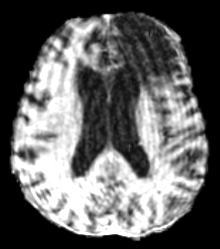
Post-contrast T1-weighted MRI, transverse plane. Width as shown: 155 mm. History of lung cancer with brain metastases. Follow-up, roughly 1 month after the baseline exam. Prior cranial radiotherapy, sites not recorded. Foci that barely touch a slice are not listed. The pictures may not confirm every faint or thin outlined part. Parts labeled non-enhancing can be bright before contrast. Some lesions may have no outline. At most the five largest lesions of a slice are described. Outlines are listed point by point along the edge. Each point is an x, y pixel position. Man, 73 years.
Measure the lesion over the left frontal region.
About 22 mm long and up to 3 mm thick.
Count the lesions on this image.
One: 22 mm long and up to 3 mm thick over the left frontal region.